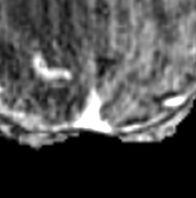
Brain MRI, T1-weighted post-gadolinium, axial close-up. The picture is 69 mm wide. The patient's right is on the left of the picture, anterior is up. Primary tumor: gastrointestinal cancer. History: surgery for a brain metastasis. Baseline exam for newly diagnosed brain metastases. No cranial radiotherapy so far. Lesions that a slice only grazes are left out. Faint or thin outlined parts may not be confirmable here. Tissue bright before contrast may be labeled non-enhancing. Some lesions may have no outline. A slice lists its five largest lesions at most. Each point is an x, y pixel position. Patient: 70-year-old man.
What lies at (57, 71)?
There is enhancement along the surgical cavity in the right frontoparietal region, measuring 14 × 5 mm in two parts.